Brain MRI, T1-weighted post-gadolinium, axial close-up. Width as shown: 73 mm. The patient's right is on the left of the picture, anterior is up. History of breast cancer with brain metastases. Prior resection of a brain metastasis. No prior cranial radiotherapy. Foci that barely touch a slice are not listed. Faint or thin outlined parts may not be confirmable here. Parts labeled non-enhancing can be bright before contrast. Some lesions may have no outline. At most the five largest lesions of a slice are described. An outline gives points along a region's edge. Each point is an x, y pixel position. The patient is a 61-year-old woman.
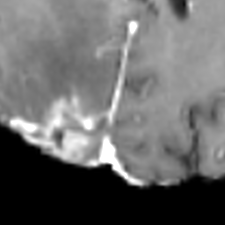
Findings: Postoperative cavity in the right parieto-occipital region, 5 × 4 mm. Position: outline 59,128 65,129 66,133 62,137 62,142 56,142 53,131. In the right parieto-occipital region there is enhancing tissue at the cavity margin, 28 × 21 mm. Location in the picture: outline 72,93 97,115 97,128 91,135 93,142 82,157 66,157 45,145 34,144 10,128 13,116 39,125 45,120 49,106.
Impression: Enhancing tissue at the cavity margin in the right parieto-occipital region.